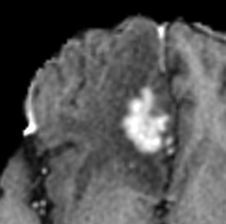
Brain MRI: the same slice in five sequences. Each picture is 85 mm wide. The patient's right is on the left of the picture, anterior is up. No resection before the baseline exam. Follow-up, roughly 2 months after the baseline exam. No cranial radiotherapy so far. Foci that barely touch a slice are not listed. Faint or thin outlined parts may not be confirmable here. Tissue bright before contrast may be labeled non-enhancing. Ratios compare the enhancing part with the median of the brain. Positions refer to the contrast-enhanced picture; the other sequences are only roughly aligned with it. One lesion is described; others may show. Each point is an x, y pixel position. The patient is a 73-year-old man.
Contrast-enhanced T1-weighted image.
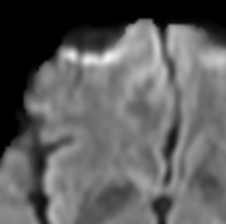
Diffusion-weighted image.
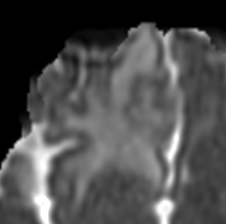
ADC map.
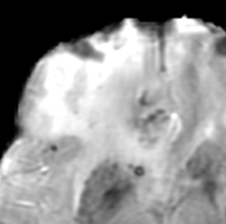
Susceptibility-weighted image.
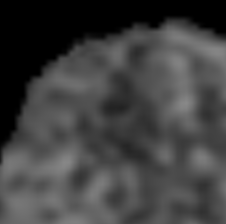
Arterial spin labeling perfusion image.
In the right cerebral hemisphere there is a metastasis, 25 × 19 mm. Position: (145, 123). The ADC of the enhancing part is about 1.4 times that of brain. The ASL signal of the enhancing part is about 0.6 times that of brain.